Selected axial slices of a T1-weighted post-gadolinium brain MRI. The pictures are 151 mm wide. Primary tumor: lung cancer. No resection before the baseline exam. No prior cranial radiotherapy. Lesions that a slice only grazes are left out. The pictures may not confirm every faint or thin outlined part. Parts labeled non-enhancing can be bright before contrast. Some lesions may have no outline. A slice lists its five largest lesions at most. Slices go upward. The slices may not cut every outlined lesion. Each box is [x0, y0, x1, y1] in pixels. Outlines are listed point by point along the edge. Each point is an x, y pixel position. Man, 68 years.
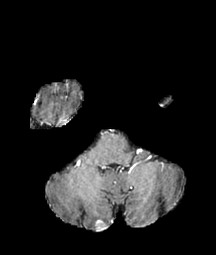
Slice 1: Metastasis in the right cerebellar hemisphere, 10 × 9 mm.
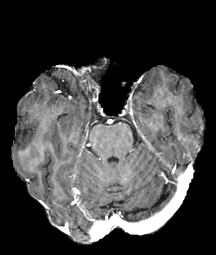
Slice 2: No metastasis recorded here.
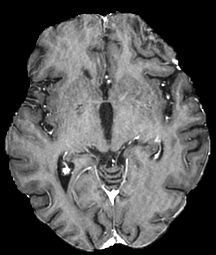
Slice 3: No lesion marked on this slice.
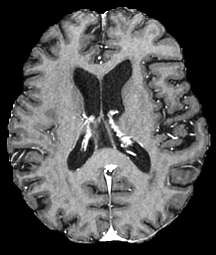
Slice 4: No metastasis is outlined at this level.
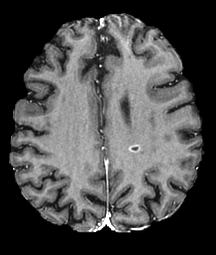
Slice 5: Enhancing lesion in the left frontoparietal region, 9 × 8 mm.
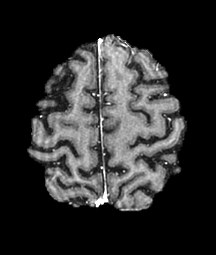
Slice 6: No metastasis recorded here.
{"metastases": "2, total 0.64 mL", "largest by volume": "10 × 9 mm in the right cerebellar hemisphere", "compartments": "1 supratentorial, 1 infratentorial"}